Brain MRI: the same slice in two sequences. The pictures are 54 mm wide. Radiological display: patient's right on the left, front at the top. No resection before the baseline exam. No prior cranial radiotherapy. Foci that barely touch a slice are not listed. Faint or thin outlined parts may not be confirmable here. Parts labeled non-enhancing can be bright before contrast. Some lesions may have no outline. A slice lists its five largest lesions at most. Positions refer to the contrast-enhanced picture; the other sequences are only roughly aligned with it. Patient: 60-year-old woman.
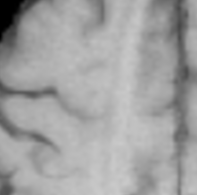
Pre-contrast T1-weighted image.
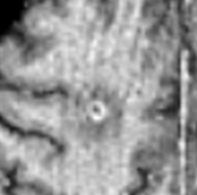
Post-contrast T1-weighted image.
A metastasis, 7 × 7 mm, lies in the right frontal lobe.